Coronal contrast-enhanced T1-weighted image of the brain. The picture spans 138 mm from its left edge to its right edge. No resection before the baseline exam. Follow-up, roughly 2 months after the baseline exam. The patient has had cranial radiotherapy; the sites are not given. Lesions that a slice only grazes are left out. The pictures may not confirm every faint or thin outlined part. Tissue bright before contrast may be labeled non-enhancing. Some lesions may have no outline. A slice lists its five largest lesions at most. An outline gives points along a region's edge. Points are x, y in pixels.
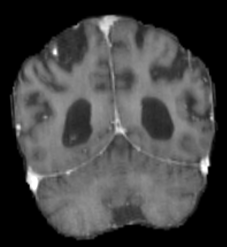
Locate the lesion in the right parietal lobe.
Outline 54,47 59,51 58,56 53,56 52,54 52,49.
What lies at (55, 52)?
A metastasis, 6 × 4 mm, lies in the right parietal lobe.